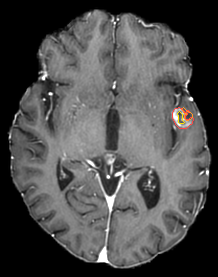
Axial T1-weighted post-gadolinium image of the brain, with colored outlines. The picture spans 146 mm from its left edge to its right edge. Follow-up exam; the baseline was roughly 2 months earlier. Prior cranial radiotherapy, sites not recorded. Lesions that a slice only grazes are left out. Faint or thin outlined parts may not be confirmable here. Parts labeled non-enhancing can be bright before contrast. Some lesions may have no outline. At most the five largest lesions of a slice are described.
Red: tumor; yellow: non-enhancing core; orange: surgical cavity.
- There is a surgical cavity in the left frontotemporal region, 9 × 6 mm on this slice.
- There is enhancement along the surgical cavity in the left temporo-insular region, measuring 15 × 13 mm. Its center does not enhance.